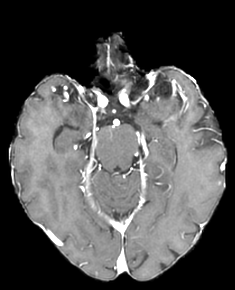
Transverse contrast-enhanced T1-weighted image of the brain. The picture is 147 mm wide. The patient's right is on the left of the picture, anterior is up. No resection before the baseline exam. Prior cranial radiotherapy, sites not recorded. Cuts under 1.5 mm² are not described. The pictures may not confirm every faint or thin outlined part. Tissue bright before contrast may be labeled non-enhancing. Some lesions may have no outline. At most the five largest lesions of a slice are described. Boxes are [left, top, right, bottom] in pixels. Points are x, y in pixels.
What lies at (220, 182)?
There is an enhancing metastasis in the left temporal lobe, measuring 3 mm.
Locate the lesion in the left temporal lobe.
Box [219, 181, 222, 185].
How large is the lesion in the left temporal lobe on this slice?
About 3 mm.